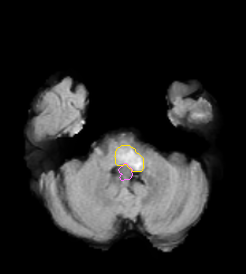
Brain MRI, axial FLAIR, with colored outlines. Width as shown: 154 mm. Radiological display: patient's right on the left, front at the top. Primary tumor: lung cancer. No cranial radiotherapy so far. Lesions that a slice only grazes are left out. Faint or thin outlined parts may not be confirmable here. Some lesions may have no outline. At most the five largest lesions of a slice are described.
Magenta: tumor; yellow: edema.
{"lesion 1": "lesion in the posterior fossa, near the midline, 10 × 9 mm, edema 21 × 15 mm"}